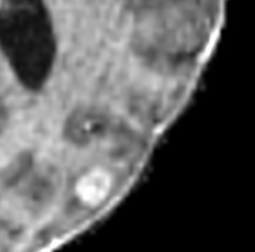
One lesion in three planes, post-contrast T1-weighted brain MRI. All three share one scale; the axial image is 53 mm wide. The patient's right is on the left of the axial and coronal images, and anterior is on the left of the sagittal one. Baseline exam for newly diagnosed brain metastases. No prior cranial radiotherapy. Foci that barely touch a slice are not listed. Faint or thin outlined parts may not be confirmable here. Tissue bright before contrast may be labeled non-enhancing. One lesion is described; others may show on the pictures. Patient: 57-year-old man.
Axial: 10 × 7 mm.
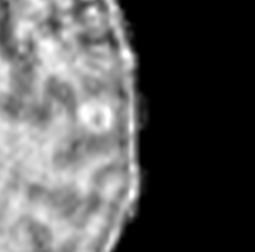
Coronal: 10 × 9 mm.
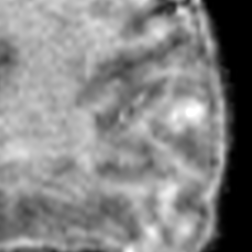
Sagittal: 10 × 8 mm.
There is an enhancing nodule in the left parieto-occipital region. It measures 10 × 7 mm in the axial plane and 8 mm in total height, with a volume of 0.26 mL.